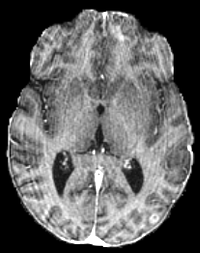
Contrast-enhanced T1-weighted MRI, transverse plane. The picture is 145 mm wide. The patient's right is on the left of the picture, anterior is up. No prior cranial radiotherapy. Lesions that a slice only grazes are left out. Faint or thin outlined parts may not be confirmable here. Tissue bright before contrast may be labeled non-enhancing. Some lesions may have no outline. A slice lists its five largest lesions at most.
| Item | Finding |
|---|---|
| Lesion 1 | enhancing lesion in the left parieto-occipital region, 9 × 8 mm |